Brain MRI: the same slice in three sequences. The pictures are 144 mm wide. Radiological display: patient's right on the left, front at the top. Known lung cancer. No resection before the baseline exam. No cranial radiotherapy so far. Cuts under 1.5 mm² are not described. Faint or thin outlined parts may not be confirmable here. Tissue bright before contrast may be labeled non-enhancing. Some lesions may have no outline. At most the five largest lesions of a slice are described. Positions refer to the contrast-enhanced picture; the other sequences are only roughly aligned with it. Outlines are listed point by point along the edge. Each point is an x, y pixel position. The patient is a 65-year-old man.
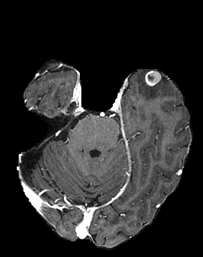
T1-weighted post-gadolinium image.
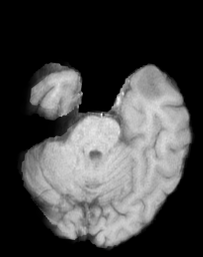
Unenhanced T1-weighted image.
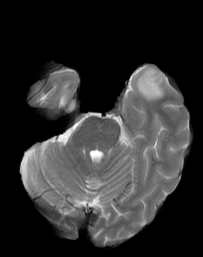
T2-weighted image.
{"lesion 1": "enhancing lesion in the left temporal lobe, 13 × 12 mm, non-enhancing center, edema 26 × 22 mm; outline 150,70 158,71 162,76 155,86 147,86 145,82 145,74"}